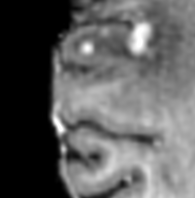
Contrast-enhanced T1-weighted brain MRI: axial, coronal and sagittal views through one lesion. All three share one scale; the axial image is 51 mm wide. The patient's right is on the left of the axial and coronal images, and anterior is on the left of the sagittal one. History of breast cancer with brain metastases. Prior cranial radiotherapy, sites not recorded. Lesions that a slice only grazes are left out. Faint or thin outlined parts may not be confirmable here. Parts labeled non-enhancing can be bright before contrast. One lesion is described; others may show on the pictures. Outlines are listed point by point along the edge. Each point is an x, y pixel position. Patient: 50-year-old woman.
Axial: 5 × 5 mm, outline 84,38 96,40 91,58 75,51.
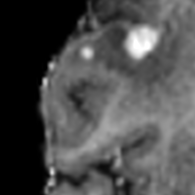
Coronal: 6 × 4 mm, outline 89,42 94,49 94,57 90,64 84,64 77,53.
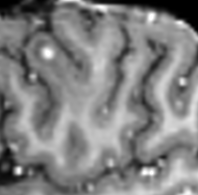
Sagittal: 6 × 4 mm, outline 47,41 56,52 52,64 46,64 38,53.
There is an enhancing metastasis in the right frontal lobe. Overall size: 5 × 5 mm axially, 6 mm craniocaudally; volume 0.05 mL.